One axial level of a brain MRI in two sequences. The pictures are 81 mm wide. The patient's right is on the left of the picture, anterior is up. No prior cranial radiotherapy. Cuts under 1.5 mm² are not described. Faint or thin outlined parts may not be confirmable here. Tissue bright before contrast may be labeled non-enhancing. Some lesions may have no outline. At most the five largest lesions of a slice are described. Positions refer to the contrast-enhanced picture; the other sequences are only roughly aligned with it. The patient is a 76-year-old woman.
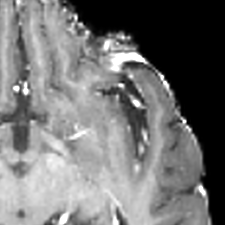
T1-weighted post-gadolinium image.
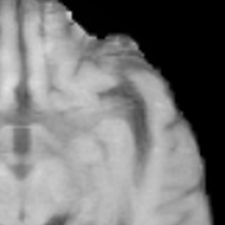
Unenhanced T1-weighted image.
{"lesion 1": "metastatic lesion in the left frontotemporal region, 8 × 3 mm in two parts"}